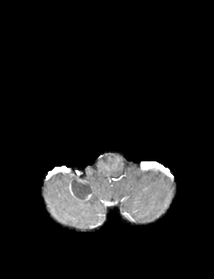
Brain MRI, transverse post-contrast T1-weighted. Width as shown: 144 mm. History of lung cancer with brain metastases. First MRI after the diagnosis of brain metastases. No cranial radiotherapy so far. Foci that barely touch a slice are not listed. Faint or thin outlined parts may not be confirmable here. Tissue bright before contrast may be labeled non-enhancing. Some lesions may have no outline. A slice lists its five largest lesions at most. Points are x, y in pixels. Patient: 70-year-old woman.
- A largely non-enhancing lesion in the right cerebellar hemisphere measures 19 × 15 mm. In the picture: (82, 191).